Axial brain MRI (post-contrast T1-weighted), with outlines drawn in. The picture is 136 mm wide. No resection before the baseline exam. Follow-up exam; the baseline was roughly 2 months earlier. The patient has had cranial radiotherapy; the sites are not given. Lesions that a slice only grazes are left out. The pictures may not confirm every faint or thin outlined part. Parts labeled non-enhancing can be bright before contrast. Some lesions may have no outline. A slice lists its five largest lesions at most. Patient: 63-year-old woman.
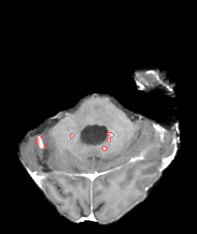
Red: tumor.
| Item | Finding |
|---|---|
| Lesions on this slice | 4 |
| Lesion 1 | enhancing metastasis in the right cerebellar hemisphere, 9 × 5 mm |
| Lesion 2 | lesion in the right cerebellar hemisphere, 3 mm, faint |
| Lesion 3 | metastasis in the left cerebellar hemisphere, 3 mm |
| Lesion 4 | faint lesion in the left posterior fossa, 6 × 4 mm in two parts |